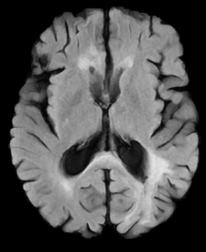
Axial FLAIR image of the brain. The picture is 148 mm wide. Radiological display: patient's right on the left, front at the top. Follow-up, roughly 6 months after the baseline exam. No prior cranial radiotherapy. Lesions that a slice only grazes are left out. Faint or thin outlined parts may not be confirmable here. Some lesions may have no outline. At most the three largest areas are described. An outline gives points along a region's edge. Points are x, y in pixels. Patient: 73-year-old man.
{"edema 1": "20 × 18 mm; outline 91,46 95,47 100,54 103,55 102,66 100,69 96,69 91,65 88,68 88,70 81,70 78,67 79,57 83,56", "edema 2": "17 × 11 mm in the left temporoparietal region; outline 160,160 165,160 168,163 168,167 172,170 172,173 171,174 164,173 161,180 157,182 156,179 160,173"}